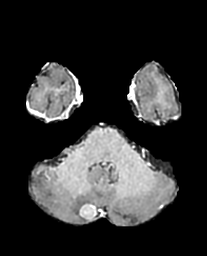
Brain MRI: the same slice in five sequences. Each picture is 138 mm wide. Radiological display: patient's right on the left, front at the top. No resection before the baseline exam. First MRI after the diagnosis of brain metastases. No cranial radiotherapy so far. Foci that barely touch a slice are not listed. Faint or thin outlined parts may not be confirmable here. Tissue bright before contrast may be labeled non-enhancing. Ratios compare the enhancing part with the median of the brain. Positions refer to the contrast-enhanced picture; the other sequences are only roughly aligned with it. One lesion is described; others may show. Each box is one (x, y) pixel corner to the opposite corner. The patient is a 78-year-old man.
Contrast-enhanced T1-weighted image.
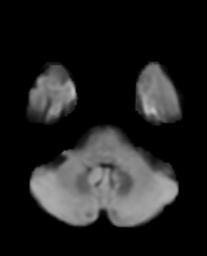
Diffusion-weighted image.
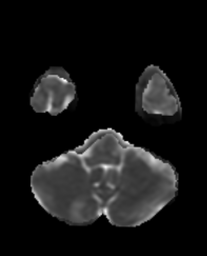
ADC map.
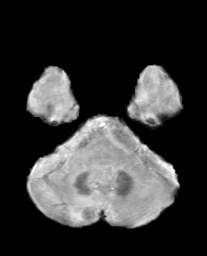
Susceptibility-weighted image.
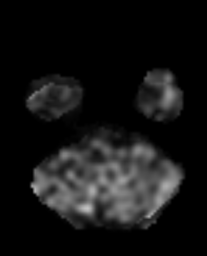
ASL perfusion image.
Findings: In the right cerebellar hemisphere there is a metastasis, 13 × 12 mm. Location in the picture: box (79, 203) to (97, 220). The ADC of the enhancing part is about 0.9 times that of brain. There is no marked susceptibility signal loss in it. The ASL signal of the enhancing part is about 1.5 times that of brain.